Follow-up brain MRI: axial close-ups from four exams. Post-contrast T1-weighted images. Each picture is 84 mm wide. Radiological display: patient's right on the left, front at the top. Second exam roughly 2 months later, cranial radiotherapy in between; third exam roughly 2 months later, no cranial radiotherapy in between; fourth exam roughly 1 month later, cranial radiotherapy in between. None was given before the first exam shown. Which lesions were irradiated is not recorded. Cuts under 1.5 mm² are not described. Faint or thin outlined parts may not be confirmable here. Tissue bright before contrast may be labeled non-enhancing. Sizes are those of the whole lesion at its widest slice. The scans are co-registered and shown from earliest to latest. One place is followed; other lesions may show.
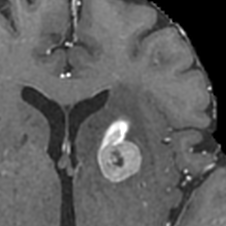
First exam: 26 × 17 mm, 2.9 mL.
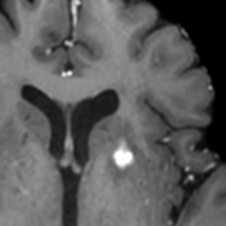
Second exam: 13 × 9 mm, 0.37 mL.
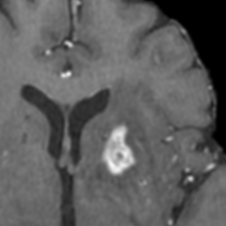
Third exam: 21 × 13 mm, 1.2 mL.
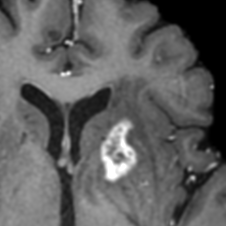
Fourth exam: 26 × 15 mm, 1.9 mL.
- Target: a lesion in the left deep gray matter.
- On the second exam, it is smaller: 13 mm, previously 26 mm (volume 2.9 to 0.37 mL).
- On the third exam, it increased from 13 to 21 mm.
- On the fourth exam, it is larger: 26 mm, previously 21 mm.